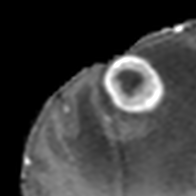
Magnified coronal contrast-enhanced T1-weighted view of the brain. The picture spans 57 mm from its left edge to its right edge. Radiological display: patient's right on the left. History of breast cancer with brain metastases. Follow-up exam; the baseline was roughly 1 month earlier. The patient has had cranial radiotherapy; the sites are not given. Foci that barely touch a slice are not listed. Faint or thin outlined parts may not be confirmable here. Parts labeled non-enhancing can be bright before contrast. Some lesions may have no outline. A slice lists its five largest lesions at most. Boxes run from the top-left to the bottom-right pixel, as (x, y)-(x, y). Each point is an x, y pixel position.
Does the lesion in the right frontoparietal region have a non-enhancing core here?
Yes, a non-enhancing core is outlined in it.
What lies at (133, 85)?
An enhancing metastasis in the right frontoparietal region measures 20 × 17 mm. Its center does not enhance.
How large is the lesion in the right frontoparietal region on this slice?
About 20 × 17 mm.